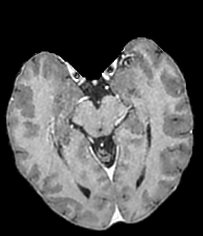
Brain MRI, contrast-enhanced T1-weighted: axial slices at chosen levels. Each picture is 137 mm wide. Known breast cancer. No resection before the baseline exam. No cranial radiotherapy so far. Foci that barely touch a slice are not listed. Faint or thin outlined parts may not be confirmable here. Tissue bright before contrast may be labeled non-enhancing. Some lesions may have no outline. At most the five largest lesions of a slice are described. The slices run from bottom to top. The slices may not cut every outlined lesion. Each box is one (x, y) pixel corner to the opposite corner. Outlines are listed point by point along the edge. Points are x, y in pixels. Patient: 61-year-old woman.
Slice 1: No metastasis recorded here.
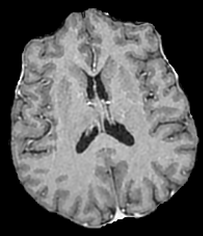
Slice 2: No metastasis is outlined at this level.
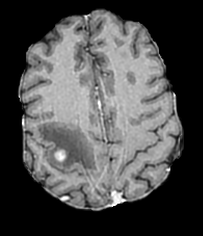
Slice 3: Enhancing lesion in the right frontoparietal region, 11 × 10 mm.
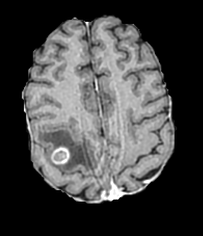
Slice 4: Enhancing metastasis in the right frontoparietal region, 16 × 14 mm.
A single metastasis is outlined in the right frontoparietal region: 16 × 14 mm, 1.4 mL.